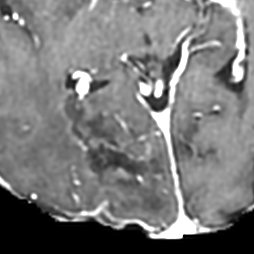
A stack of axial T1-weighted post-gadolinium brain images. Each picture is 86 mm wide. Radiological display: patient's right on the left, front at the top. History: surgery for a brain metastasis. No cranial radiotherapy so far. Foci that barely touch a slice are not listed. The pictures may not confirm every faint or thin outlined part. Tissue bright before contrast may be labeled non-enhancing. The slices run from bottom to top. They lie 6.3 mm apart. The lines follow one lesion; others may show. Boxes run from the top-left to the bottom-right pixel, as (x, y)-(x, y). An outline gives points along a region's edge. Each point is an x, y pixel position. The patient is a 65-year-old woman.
Slice 1: the lesion has no outline here.
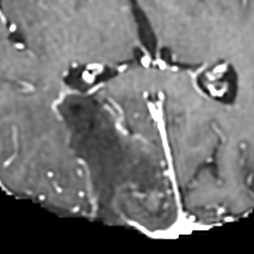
Slice 2: 9 × 4 mm, outline (64, 86) (71, 88) (73, 90) (73, 94) (68, 95) (57, 107) (56, 110) (53, 108) (53, 101) (58, 98).
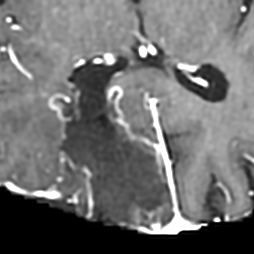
Slice 3: 10 mm long and up to 4 mm thick, box (47, 92)-(73, 121).
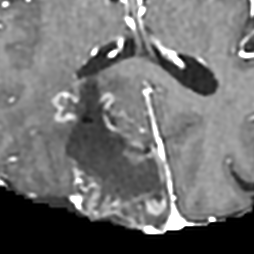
Slice 4: 55 × 12 mm in two parts, parts at box (51, 90)-(80, 125) and box (145, 201)-(166, 216).
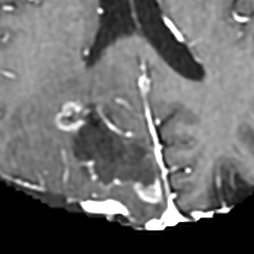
Slice 5: 47 × 15 mm in two parts, parts at box (53, 98)-(89, 133) and box (135, 180)-(162, 203).
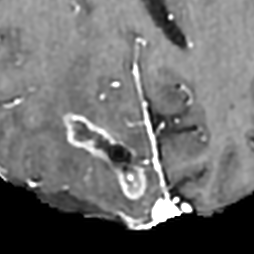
Slice 6: 39 × 14 mm in two parts, parts at outline (67, 113) (88, 115) (98, 125) (108, 129) (122, 143) (135, 150) (137, 155) (132, 156) (124, 146) (110, 145) (103, 136) (89, 129) (82, 121) (74, 119) (72, 121) (74, 138) (79, 141) (93, 139) (95, 147) (104, 150) (109, 160) (97, 160) (86, 152) (75, 149) (68, 144) (65, 136) (63, 116) and box (115, 166)-(148, 201).
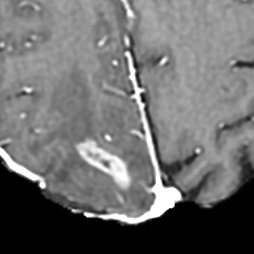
Slice 7: 24 mm long and up to 8 mm thick, box (78, 139)-(133, 189).
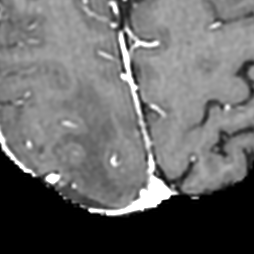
Slice 8: the lesion has no outline here.
There is enhancement along the surgical cavity in the right frontoparietal region. It extends over 55 mm in the axial plane and 37 mm in height; volume 4.0 mL.